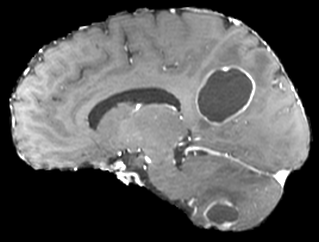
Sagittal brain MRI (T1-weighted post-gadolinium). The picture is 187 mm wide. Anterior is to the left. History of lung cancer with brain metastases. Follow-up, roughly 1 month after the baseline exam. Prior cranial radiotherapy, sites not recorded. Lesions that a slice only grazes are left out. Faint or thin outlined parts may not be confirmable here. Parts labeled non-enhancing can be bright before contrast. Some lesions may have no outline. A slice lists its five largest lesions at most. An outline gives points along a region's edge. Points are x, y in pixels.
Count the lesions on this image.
Two: 39 × 33 mm in the right parieto-occipital region and 22 × 20 mm in the right cerebellar hemisphere.
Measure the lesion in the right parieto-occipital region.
About 39 × 33 mm.